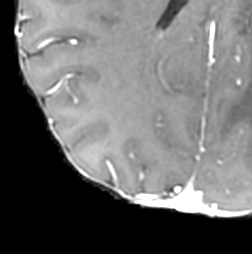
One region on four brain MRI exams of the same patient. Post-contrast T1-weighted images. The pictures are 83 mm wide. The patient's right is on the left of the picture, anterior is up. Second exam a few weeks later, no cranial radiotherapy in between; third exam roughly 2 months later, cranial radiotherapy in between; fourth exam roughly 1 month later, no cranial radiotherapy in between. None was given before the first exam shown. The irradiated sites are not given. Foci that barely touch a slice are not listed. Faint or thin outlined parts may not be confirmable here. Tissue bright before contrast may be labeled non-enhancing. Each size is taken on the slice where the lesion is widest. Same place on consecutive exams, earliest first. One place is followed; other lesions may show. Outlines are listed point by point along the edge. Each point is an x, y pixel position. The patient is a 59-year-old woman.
First exam: no lesion outlined at this place.
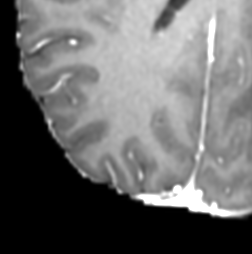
Second exam: no lesion outlined at this place.
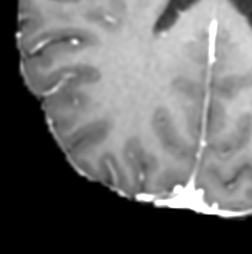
Third exam: no lesion outlined at this place.
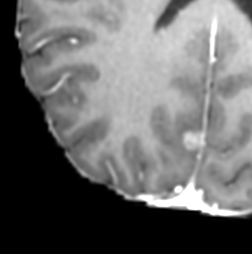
Fourth exam: 8 × 8 mm, 0.21 mL, outline 186,130 204,132 205,145 200,151 184,149 181,137.
{"lesion": "metastasis in the paramedian parieto-occipital region", "second exam": "has no outline yet", "third exam": "has no outline yet", "fourth exam": "was not there before and measures 8 mm"}